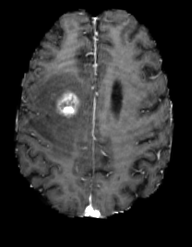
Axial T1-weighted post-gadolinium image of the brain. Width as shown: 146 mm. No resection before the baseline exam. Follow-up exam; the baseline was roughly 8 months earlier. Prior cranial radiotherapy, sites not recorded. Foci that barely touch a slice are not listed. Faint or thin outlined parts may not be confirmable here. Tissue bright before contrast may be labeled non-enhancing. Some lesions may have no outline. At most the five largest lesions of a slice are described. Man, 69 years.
Findings: There is an enhancing metastasis in the right cerebral hemisphere, measuring 21 × 19 mm. A small part of it does not enhance.
Impression: Metastasis in the right cerebral hemisphere.